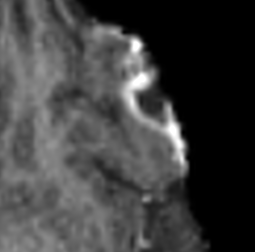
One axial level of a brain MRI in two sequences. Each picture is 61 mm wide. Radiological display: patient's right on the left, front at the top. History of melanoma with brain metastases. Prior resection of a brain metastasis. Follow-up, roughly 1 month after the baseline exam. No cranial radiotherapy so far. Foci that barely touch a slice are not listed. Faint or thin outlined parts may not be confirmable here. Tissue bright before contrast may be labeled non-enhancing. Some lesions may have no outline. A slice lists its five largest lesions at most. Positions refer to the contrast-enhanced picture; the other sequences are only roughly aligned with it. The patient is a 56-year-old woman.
T1-weighted post-gadolinium image.
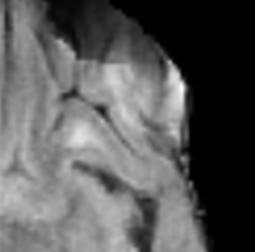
FLAIR image.
{"cavity": "in the left frontal lobe, 12 × 7 mm, edema 18 × 9 mm", "lesion 1": "enhancement along the surgical cavity in the left frontal lobe, 23 × 9 mm in two parts, touched by the same edema"}